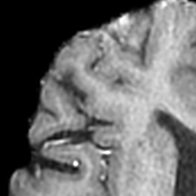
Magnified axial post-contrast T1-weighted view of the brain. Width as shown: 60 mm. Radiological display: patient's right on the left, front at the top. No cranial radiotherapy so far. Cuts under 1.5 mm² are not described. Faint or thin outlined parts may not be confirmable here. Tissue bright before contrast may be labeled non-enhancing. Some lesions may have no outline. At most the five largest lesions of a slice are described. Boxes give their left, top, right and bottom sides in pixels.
- A metastatic lesion, 2 mm, lies in the right frontal lobe. Position: box left=75, top=144, right=82, bottom=149.